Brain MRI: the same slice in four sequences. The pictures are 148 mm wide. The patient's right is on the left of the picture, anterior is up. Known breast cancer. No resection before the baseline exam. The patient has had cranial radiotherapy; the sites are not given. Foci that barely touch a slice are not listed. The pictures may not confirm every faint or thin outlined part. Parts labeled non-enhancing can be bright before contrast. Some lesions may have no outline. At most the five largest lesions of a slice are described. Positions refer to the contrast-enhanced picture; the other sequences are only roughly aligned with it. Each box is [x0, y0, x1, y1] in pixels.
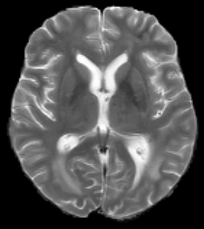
T2-weighted image.
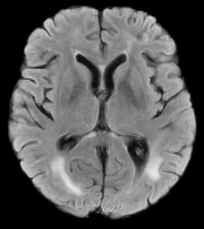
FLAIR image.
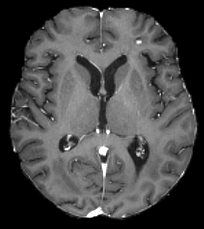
T1-weighted post-gadolinium image.
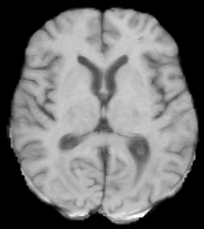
Unenhanced T1-weighted image.
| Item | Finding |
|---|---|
| Lesion 1 | enhancing nodule in the left frontal lobe, 5 × 4 mm, edema 10 × 10 mm; box [136, 39, 142, 44] |